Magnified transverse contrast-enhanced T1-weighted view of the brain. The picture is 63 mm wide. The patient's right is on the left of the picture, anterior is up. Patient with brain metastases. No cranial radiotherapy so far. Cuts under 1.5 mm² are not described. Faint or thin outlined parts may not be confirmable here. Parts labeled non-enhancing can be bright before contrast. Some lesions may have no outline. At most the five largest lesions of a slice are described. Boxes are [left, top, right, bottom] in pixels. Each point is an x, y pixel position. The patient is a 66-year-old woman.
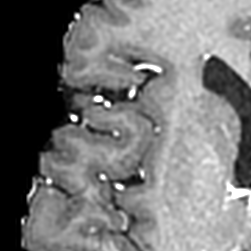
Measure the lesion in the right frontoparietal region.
About 2 mm.
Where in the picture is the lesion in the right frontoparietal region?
Box [46, 188, 52, 195].
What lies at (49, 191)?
In the right frontoparietal region there is an enhancing metastasis, 2 mm.